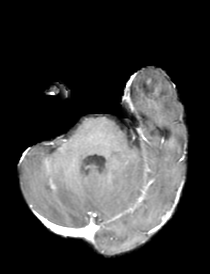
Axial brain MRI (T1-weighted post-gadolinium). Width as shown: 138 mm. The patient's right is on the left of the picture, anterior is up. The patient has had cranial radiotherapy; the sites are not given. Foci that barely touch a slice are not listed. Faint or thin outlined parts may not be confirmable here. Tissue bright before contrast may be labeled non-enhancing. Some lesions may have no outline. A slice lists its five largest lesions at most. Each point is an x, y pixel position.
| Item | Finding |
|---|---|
| Lesion 1 | enhancing metastasis in the right cerebellar hemisphere, 8 × 5 mm; (51, 183) |